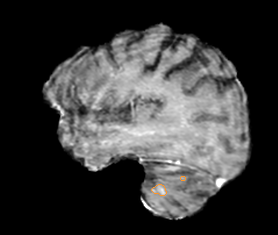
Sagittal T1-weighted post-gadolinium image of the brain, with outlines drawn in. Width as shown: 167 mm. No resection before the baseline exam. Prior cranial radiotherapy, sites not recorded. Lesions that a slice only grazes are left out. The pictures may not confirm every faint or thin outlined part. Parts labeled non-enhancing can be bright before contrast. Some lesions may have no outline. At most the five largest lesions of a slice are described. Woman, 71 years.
Orange: tumor.
- Two lesions are outlined on this slice.
- In the left cerebellar hemisphere there is an enhancing lesion, 9 × 6 mm.
- An enhancing lesion in the left cerebellar hemisphere measures 3 mm.